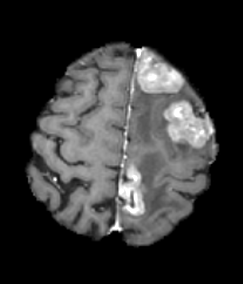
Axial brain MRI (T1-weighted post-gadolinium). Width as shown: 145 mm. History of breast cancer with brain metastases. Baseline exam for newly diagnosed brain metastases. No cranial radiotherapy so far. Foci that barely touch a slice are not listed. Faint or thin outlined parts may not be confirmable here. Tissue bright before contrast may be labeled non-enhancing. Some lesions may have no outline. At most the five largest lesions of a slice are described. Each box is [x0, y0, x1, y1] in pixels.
Three lesions are outlined on this slice. An enhancing lesion, 33 × 16 mm, lies in the left frontoparietal region. A small part of it does not enhance. Location in the picture: box [118, 161, 145, 216]. An enhancing lesion, 33 × 25 mm, lies in the left frontal lobe. In the picture: box [137, 50, 185, 94]. In the left frontal lobe there is an enhancing lesion, 33 × 25 mm. Position: box [164, 101, 211, 149].